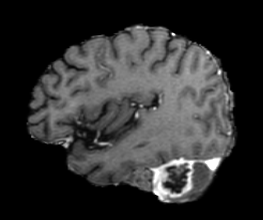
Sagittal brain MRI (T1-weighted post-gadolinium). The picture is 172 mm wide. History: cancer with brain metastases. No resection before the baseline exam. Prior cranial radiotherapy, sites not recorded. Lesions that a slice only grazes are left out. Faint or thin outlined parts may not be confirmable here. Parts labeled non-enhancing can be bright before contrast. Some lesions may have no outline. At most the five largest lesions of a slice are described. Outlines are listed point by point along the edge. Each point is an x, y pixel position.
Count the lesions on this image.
One: 30 × 27 mm near the tentorium on the right.
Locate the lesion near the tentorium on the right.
Outline (183, 159) (194, 161) (192, 190) (175, 197) (164, 194) (153, 179) (156, 167).